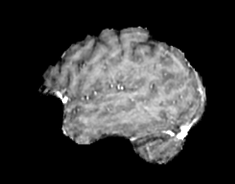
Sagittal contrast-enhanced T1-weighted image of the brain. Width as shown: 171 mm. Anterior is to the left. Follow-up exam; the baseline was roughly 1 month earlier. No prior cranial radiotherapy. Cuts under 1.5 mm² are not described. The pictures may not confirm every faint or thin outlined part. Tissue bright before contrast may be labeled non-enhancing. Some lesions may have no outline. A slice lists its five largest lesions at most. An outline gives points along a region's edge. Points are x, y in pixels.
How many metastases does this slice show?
One: 15 mm long and up to 3 mm thick over the left parieto-occipital region.
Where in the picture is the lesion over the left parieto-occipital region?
Outline 195,68 195,70 198,73 198,76 200,78 200,80 203,86 201,88 199,88 199,85 198,84 198,79 197,78 197,77 195,75 195,74 193,71 193,69.
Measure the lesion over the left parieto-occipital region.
About 15 mm long and up to 3 mm thick.